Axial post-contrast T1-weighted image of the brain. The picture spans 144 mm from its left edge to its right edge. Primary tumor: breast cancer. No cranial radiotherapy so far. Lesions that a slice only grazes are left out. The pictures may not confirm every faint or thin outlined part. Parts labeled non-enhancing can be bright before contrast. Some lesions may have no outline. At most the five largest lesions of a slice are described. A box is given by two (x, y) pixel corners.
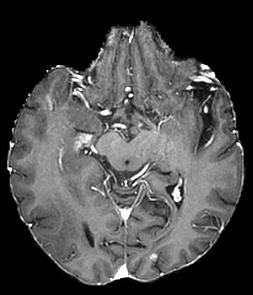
- In the left occipital lobe there is an enhancing nodule, 6 × 5 mm. Location in the picture: box (150, 253)-(159, 261).